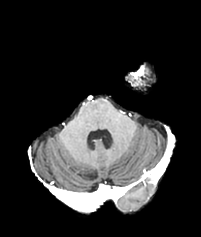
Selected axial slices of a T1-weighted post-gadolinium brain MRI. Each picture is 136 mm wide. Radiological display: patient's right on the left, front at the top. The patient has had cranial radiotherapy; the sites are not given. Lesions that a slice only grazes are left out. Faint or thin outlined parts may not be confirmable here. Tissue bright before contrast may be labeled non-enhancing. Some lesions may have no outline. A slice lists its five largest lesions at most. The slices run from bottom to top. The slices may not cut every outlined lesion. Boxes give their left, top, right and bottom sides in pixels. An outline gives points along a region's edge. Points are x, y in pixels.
Slice 1: No metastasis recorded here.
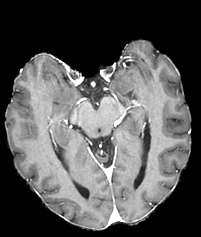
Slice 2: No metastasis is outlined at this level.
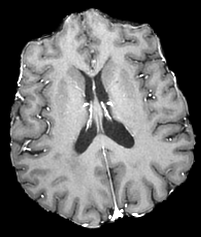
Slice 3: No lesion marked on this slice.
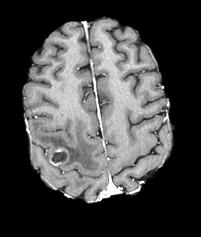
Slice 4: Centrally non-enhancing metastasis in the right frontoparietal region, 16 × 13 mm, box left=48, top=147, right=69, bottom=167.
Findings: A single metastasis is outlined in the right frontoparietal region: 16 × 13 mm, 1.5 mL.